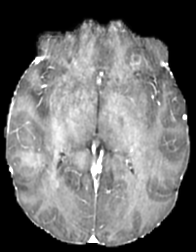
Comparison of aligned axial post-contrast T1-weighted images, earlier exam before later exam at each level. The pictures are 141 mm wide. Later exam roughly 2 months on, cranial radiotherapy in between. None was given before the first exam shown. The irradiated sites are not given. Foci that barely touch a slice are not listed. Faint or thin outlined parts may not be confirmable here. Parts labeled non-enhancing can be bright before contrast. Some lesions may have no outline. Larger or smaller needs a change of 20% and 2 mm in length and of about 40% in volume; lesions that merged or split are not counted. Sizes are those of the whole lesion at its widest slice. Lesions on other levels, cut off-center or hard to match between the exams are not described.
Level 1, earlier: lesion in the left frontal lobe, 11 mm.
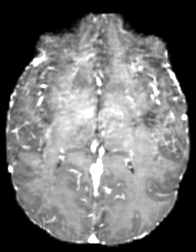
Level 1, later: the lesion in the left frontal lobe is smaller: 7 mm, previously 11 mm (volume 0.35 to 0.12 mL).
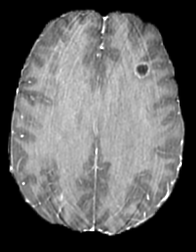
Level 2, earlier: lesion in the left frontal lobe, 14 mm, faint.
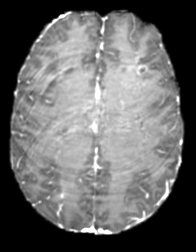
Level 2, later: the lesion in the left frontal lobe is smaller: 10 mm, previously 14 mm (volume 0.77 to 0.27 mL).
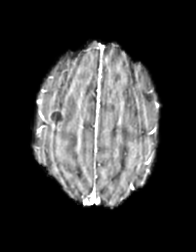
Level 3, earlier: lesion in the right frontal lobe, 15 mm.
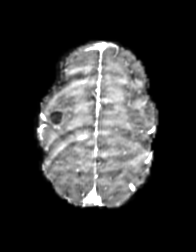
Level 3, later: the lesion in the right frontal lobe is about the same size (15 and 15 mm).
Outlined metastases on the whole exam: three earlier, three now. Their volume is 1.5 mL, previously 2.1 mL. Among the lesions described: two smaller and one stable.